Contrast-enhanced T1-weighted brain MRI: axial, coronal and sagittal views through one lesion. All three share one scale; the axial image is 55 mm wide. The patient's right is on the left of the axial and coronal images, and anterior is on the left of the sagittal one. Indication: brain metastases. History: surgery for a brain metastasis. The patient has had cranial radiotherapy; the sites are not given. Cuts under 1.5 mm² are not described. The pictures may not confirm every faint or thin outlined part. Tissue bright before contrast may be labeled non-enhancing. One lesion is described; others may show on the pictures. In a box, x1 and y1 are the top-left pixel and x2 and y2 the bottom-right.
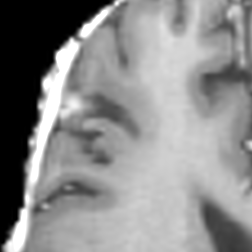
Axial: 7 × 5 mm, box x1=60 y1=95 x2=83 y2=120.
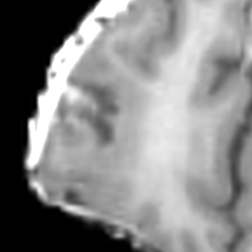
Coronal: 5 × 4 mm, box x1=63 y1=86 x2=85 y2=99.
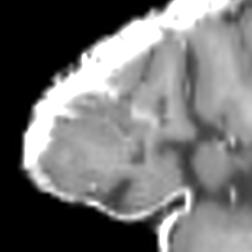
Sagittal: 5 × 3 mm, box x1=95 y1=86 x2=118 y2=99.
- The images show enhancement along the surgical cavity in the right frontal lobe.
- It extends over 7 mm in the axial plane and 3 mm in height; volume 0.04 mL.